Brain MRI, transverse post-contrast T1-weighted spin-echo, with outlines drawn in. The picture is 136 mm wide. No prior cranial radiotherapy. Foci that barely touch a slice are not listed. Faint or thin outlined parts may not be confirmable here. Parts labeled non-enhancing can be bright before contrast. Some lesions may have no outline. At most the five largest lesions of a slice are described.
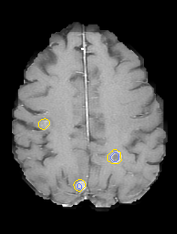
Yellow: tumor; blue: non-enhancing core.
A poorly enhancing lesion in the right frontoparietal region measures 9 × 7 mm. An enhancing lesion, 9 × 8 mm, lies in the right parieto-occipital region. It has a non-enhancing center. A faint lesion, 11 × 10 mm, lies in the left parietal lobe.